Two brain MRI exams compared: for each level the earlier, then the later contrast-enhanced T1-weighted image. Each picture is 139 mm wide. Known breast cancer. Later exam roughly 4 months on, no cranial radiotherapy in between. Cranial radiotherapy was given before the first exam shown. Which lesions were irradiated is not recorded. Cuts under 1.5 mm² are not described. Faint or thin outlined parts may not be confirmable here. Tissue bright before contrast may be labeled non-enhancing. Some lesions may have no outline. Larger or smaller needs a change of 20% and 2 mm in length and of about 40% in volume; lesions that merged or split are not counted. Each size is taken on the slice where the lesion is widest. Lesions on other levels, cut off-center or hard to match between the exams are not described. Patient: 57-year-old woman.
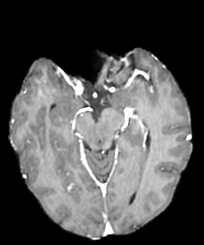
Level 1, earlier: lesion in the right temporo-occipital region, 9 mm, faint.
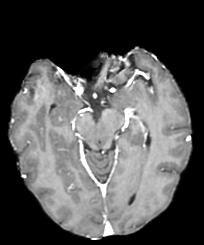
Level 1, later: the lesion in the right temporo-occipital region measures 8 mm, previously 9 mm (volume 0.09 to 0.05 mL).
- Outlined metastases on the whole exam: one earlier, one now.
- Their total volume went from 0.09 to 0.05 mL.